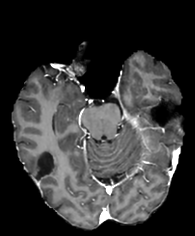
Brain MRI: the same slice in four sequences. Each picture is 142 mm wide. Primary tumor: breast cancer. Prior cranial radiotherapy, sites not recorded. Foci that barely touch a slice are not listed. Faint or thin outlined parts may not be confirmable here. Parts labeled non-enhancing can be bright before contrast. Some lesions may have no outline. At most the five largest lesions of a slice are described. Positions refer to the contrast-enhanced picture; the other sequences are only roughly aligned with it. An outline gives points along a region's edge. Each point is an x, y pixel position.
Post-contrast T1-weighted image.
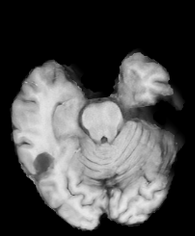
Pre-contrast T1-weighted image.
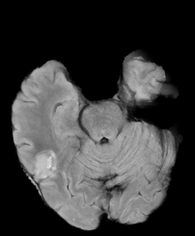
FLAIR image.
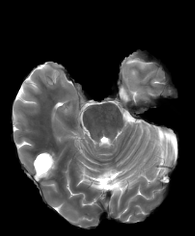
T2-weighted image.
There is a surgical cavity in the right temporal lobe, 23 × 14 mm on this slice. T2/FLAIR-bright signal of 19 × 7 mm, edema or treatment change, borders it. Position: outline 45,151 52,155 55,168 52,171 52,173 43,177 39,182 36,180 38,171 40,170 40,168 38,167 38,159 40,155. Enhancement along the surgical cavity, 6 × 2 mm, lies in the right temporal lobe. Location in the picture: (41, 178).